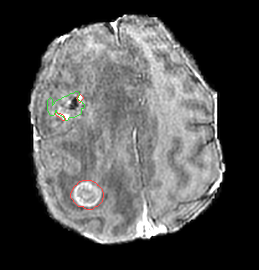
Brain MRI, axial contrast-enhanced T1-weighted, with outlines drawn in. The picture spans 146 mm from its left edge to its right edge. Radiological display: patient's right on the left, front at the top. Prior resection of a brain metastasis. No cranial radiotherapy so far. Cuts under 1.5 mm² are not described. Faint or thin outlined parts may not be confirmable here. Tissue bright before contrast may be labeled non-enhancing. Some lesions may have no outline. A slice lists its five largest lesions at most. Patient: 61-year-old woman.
Red: tumor; green: surgical cavity.
- A resection cavity of 21 × 17 mm lies in the right frontal lobe.
- Enhancement along the surgical cavity, 7 × 2 mm, lies in the right frontal lobe.
- In the right frontoparietal region there is a metastatic lesion, 18 × 16 mm.
- In the right frontal lobe there is enhancing tissue at the cavity margin, 4 mm.